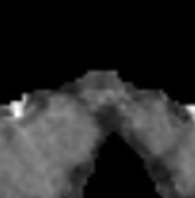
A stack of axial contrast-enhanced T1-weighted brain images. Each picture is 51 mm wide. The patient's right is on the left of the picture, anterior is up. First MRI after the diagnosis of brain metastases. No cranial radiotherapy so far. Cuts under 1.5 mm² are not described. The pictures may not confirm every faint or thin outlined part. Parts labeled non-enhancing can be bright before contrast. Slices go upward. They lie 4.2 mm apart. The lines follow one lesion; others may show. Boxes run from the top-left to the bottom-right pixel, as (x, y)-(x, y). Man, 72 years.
Slice 1: the lesion has no outline here.
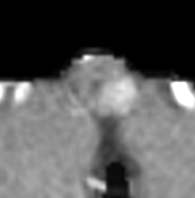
Slice 2: 10 × 10 mm, box (103, 79)-(135, 111).
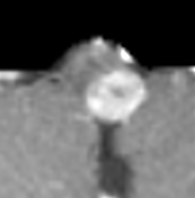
Slice 3: 18 × 15 mm, box (82, 66)-(149, 125).
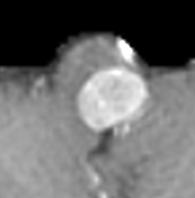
Slice 4: 20 × 17 mm, box (79, 66)-(149, 133).
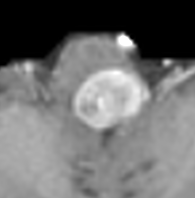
Slice 5: 21 × 16 mm, box (71, 66)-(149, 132).
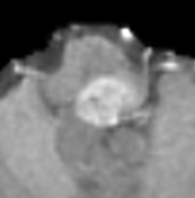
Slice 6: 16 × 14 mm, box (76, 74)-(133, 127).
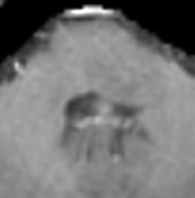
Slice 7: 2 mm, faint, box (103, 106)-(108, 111).
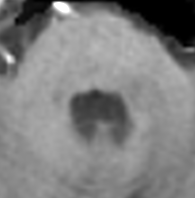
Slice 8: the lesion has no outline here.
{"lesion": "enhancing lesion in the posterior fossa, near the midline", "size": "21 × 16 mm axial, 24 mm high, 3.8 mL"}